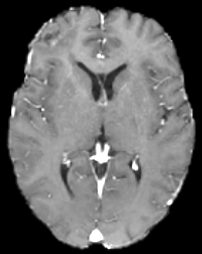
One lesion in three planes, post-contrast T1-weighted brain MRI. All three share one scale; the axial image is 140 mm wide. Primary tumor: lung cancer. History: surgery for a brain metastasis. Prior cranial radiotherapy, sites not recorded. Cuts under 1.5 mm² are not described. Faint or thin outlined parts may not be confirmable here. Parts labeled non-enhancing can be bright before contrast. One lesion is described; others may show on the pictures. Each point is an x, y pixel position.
Axial: 11 mm long and up to 4 mm thick, faint, (55, 41).
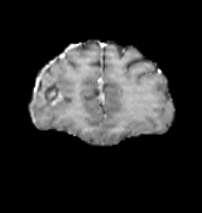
Coronal: 10 mm long and up to 4 mm thick, (59, 97).
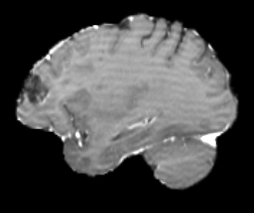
Sagittal: 11 mm long and up to 3 mm thick, (43, 101).
- The images show enhancement along the surgical cavity in the right frontal lobe.
- It extends over 11 mm in the axial plane and 9 mm in height; volume 0.18 mL.